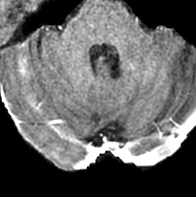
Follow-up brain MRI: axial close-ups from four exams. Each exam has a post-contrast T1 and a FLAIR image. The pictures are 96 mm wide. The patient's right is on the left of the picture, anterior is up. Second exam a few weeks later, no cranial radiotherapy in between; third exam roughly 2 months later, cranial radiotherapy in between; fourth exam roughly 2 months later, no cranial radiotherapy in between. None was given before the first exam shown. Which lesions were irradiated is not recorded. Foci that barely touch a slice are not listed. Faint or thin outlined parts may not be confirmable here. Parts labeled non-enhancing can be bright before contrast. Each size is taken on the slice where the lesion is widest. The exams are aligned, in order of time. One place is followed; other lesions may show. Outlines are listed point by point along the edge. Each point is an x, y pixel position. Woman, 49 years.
First exam: no lesion outlined at this place.
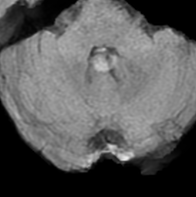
First exam, FLAIR image.
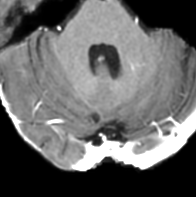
Second exam: no lesion outlined at this place.
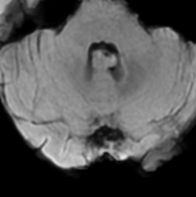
Second exam, FLAIR image.
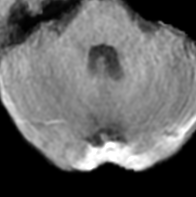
Third exam: no lesion outlined at this place.
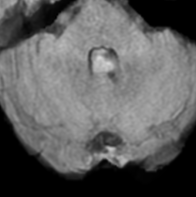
Third exam, FLAIR image.
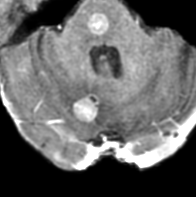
Fourth exam: 13 × 12 mm, 1.0 mL, outline 87,96 97,103 97,116 92,121 81,121 72,111 73,104.
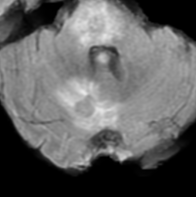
Fourth exam, FLAIR: edema 35 × 25 mm at this level, 6.1 mL in all.
Findings: Target: a lesion in the right cerebellar hemisphere. On the second exam, it has no outline yet. On the third exam, it has no outline yet. On the fourth exam, it is new, measuring 13 mm.
Impression: New lesion in the right cerebellar hemisphere.